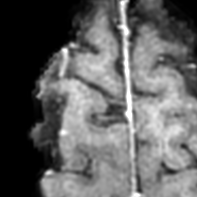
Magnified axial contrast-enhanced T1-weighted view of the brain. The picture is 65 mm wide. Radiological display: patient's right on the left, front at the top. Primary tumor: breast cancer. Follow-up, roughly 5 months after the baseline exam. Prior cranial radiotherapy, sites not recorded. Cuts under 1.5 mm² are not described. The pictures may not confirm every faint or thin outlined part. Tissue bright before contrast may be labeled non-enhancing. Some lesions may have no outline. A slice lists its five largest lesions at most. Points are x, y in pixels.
{"lesion 1": "enhancing nodule in the right frontal lobe, 4 mm; (63, 132)"}